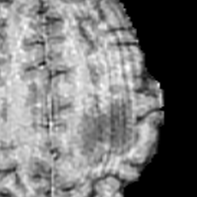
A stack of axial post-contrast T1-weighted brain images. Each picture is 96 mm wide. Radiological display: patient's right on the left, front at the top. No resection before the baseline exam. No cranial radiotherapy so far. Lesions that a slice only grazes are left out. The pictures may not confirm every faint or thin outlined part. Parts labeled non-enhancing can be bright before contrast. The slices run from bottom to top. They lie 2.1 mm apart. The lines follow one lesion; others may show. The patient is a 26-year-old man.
Slice 1: the lesion has no outline here.
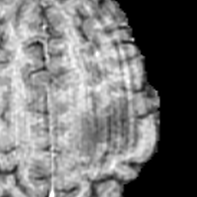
Slice 2: the lesion has no outline here.
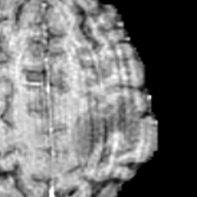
Slice 3: 10 × 8 mm.
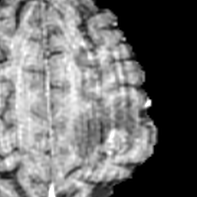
Slice 4: 13 × 12 mm, with a non-enhancing core.
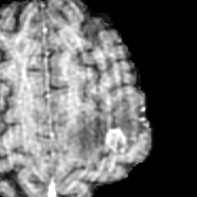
Slice 5: 13 × 12 mm, with a non-enhancing core.
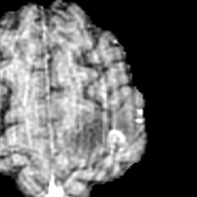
Slice 6: 12 × 11 mm, with a non-enhancing core.
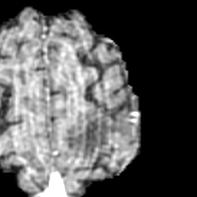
Slice 7: 9 × 8 mm.
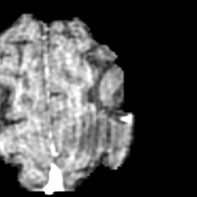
Slice 8: the lesion has no outline here.
- The images show a metastatic lesion in the left frontoparietal region.
- It measures 13 × 12 mm in the axial plane and 12 mm in total height, with a volume of 0.81 mL.
- The non-enhancing core makes up 11% of its volume.